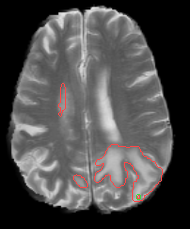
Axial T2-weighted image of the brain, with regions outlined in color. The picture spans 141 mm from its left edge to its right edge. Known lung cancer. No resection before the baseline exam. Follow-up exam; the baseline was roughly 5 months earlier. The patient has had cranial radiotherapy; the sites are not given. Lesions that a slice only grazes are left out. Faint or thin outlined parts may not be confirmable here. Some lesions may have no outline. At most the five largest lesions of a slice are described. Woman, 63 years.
Green: tumor; red: edema.
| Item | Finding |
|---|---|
| Lesion 1 | metastasis in the left parieto-occipital region, 3 mm, edema 50 × 45 mm |